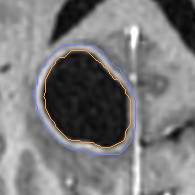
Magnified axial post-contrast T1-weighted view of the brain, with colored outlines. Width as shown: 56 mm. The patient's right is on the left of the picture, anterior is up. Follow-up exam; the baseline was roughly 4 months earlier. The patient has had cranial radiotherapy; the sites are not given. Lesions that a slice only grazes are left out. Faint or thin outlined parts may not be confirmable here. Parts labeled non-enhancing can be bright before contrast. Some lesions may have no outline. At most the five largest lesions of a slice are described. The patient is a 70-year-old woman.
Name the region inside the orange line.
The non-enhancing core, 30 × 22 mm.
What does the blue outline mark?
A largely non-enhancing metastasis in the right parieto-occipital region measures 34 × 27 mm. A rim of enhancement surrounds a non-enhancing core.